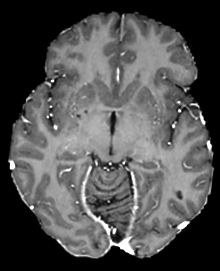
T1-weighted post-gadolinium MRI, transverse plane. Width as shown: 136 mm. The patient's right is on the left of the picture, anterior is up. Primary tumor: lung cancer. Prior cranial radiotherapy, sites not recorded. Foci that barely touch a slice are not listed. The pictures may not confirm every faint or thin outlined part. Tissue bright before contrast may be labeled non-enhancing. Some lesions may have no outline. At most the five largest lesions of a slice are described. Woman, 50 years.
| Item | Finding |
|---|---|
| Cavity | in the left temporal lobe, 7 × 5 mm |